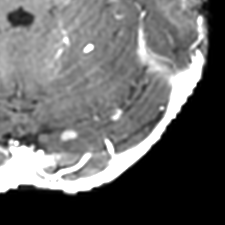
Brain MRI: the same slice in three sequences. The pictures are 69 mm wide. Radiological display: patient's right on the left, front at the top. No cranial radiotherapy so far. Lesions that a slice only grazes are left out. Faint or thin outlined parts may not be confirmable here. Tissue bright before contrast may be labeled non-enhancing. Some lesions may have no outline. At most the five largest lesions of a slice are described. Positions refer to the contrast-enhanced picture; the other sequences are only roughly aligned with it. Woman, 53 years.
T1-weighted post-gadolinium image.
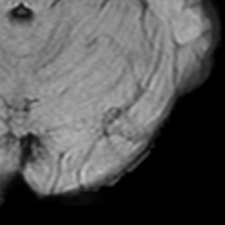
T2 FLAIR image.
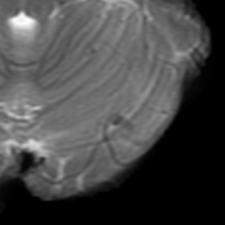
T2-weighted image.
A metastasis, 6 × 4 mm, lies in the left cerebellar hemisphere. No surrounding edema is seen on this slice.